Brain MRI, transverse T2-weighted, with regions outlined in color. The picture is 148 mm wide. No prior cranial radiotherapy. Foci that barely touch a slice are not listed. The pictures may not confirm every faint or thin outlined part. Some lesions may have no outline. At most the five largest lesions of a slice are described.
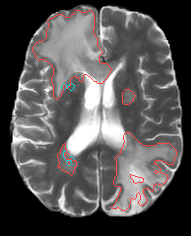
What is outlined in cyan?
In the right subinsular region there is a metastasis, 4 mm. There is a lesion in the right parietal lobe, measuring 11 × 6 mm in two parts. A lesion, 5 mm, lies in the right deep gray matter.
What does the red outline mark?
Edema, covering 39.3 cm² of this slice.